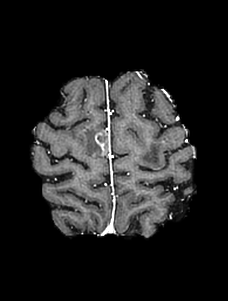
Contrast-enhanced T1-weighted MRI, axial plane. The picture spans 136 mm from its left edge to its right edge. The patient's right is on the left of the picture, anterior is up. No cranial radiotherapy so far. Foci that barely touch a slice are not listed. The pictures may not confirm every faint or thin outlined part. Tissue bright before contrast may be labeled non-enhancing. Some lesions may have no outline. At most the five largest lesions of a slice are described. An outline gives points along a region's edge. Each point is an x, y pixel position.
Findings: In the right frontoparietal region there is an enhancing metastasis, 13 × 9 mm. A rim of enhancement surrounds a non-enhancing core. Position: outline (98, 131) (105, 131) (108, 134) (108, 151) (102, 151) (96, 144) (95, 136). In the left frontoparietal region there is a poorly enhancing lesion, 6 × 2 mm. In the picture: outline (158, 167) (163, 167) (162, 169) (160, 169) (159, 170) (154, 170) (155, 169).
Impression: Multiple brain metastases.